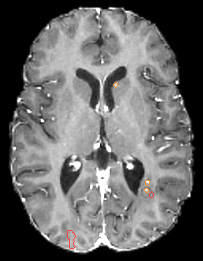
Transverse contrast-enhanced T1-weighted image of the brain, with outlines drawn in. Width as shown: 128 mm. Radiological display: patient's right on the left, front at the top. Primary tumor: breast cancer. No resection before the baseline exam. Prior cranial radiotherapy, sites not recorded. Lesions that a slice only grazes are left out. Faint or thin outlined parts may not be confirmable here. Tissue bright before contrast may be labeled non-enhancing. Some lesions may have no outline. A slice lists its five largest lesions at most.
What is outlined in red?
The part labeled non-enhancing, 11 × 5 mm.
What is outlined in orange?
A lesion, 11 × 5 mm, lies in the right parieto-occipital region. It has a part labeled non-enhancing. In the left cerebral hemisphere there is an enhancing lesion, 3 mm. There is an enhancing metastasis in the left parieto-occipital region, measuring 2 mm. There is an enhancing metastasis in the left cerebral hemisphere, measuring 3 mm. A metastatic lesion, 3 mm, lies in the left cerebral hemisphere. It has a part labeled non-enhancing.